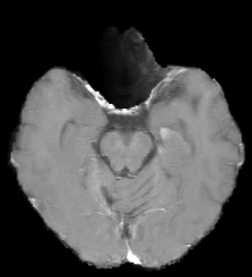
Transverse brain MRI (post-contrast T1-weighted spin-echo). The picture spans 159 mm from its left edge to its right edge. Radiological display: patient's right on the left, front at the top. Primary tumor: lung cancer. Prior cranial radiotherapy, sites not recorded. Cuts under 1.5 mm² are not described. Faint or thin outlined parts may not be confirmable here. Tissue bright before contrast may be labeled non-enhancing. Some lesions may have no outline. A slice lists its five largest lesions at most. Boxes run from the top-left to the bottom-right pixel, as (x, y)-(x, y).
- A resection cavity of 13 × 6 mm lies in the right cerebellar hemisphere. Position: box (101, 185)-(114, 204).